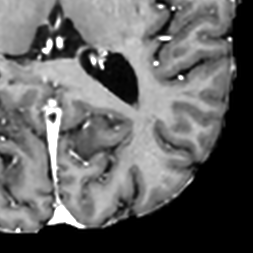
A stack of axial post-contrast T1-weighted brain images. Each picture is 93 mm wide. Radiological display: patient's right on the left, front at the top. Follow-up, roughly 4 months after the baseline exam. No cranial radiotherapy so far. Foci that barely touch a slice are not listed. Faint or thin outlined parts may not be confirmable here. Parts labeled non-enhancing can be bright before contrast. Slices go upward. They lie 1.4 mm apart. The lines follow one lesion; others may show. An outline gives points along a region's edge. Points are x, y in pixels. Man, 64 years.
Slice 1: the lesion has no outline here.
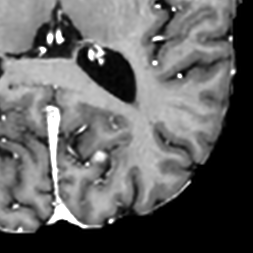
Slice 2: 7 × 5 mm, outline 98,150 107,153 108,158 103,163 92,163 90,159.
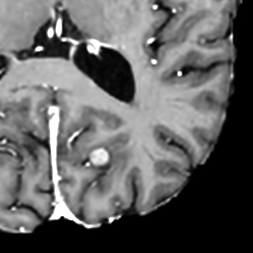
Slice 3: 8 × 7 mm, outline 98,147 108,150 110,154 110,160 102,167 94,166 90,161 91,151.
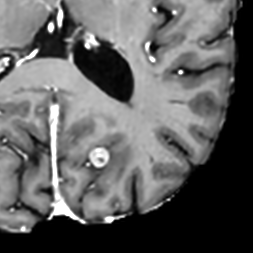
Slice 4: 8 × 8 mm, outline 98,147 110,151 109,163 99,170 89,161 89,151.
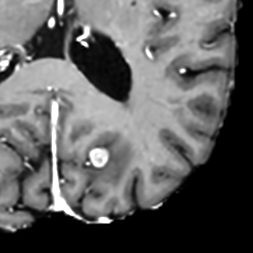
Slice 5: 8 × 8 mm, outline 96,147 104,147 110,153 108,164 99,169 89,159 89,151.
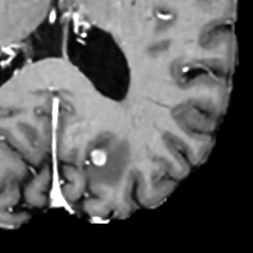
Slice 6: 8 × 7 mm, outline 92,149 104,149 108,152 108,162 104,166 98,167 90,161.
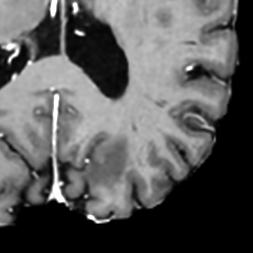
Slice 7: 5 × 4 mm, faint, outline 100,151 106,156 106,162 103,165 97,163 94,158 95,153.
- There is an enhancing nodule in the left parieto-occipital region.
- It measures 8 × 8 mm in the axial plane and 8 mm in total height, with a volume of 0.29 mL.